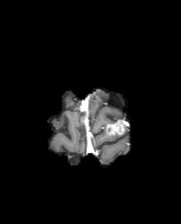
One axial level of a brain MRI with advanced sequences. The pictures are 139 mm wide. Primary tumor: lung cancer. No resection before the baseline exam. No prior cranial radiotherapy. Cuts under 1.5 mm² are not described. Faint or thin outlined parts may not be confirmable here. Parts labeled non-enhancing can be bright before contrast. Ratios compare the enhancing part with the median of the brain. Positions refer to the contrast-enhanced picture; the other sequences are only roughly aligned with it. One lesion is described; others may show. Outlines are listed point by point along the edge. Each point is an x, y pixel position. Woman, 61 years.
T1-weighted post-gadolinium image.
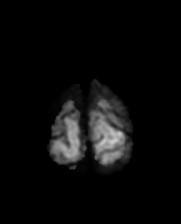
Diffusion-weighted image.
An enhancing lesion in the left frontoparietal region measures 18 × 12 mm. It is partly non-enhancing. Position: outline 117,121 123,123 128,130 122,136 118,136 116,134 115,136 107,136 106,135 107,124 115,123.